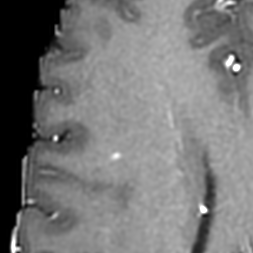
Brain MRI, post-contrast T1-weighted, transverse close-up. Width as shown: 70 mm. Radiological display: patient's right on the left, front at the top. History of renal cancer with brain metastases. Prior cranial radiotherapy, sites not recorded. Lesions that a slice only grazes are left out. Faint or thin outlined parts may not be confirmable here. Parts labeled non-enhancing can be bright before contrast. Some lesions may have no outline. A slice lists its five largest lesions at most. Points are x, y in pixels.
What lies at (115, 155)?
An enhancing nodule, 4 mm, lies in the right frontal lobe.
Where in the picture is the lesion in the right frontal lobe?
(115, 155).
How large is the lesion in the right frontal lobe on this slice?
About 4 mm.